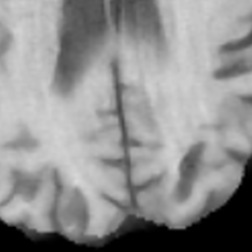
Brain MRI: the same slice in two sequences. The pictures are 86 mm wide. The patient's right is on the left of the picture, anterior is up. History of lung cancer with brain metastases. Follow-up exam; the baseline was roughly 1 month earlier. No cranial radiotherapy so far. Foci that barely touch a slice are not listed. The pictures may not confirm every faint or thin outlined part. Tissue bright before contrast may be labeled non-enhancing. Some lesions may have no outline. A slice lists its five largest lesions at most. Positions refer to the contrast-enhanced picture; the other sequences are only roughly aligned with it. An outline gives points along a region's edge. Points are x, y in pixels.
Unenhanced T1-weighted image.
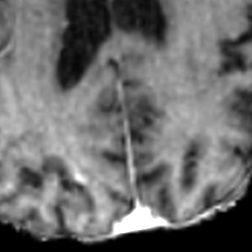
Contrast-enhanced T1-weighted image.
Findings: In the right parietal lobe there is an enhancing lesion, 9 × 4 mm. Position: outline 72,167 81,168 86,178 90,181 89,186 82,186 71,175.
Impression: Enhancing lesion in the right parietal lobe.